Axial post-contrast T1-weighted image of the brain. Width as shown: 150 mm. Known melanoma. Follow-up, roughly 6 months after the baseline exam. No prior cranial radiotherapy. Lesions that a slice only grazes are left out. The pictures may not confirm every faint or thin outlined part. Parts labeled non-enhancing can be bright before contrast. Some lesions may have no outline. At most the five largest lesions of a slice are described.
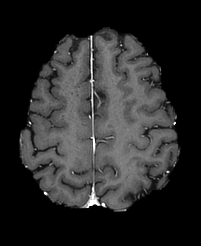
An enhancing lesion in the paramedian frontoparietal region measures 8 × 2 mm.